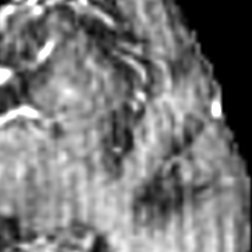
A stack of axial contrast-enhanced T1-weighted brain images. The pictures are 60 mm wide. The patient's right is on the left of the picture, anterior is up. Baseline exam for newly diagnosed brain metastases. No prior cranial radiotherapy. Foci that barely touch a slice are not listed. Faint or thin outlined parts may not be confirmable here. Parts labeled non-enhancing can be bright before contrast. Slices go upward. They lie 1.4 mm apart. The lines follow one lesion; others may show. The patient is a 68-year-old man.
Slice 1: the lesion has no outline here.
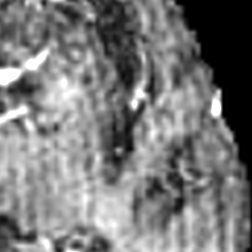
Slice 2: 6 × 4 mm.
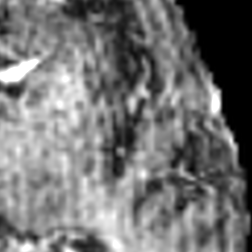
Slice 3: 8 × 6 mm.
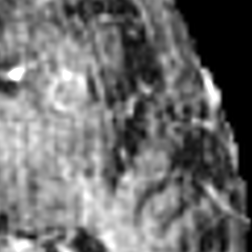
Slice 4: 11 × 10 mm, with a non-enhancing core.
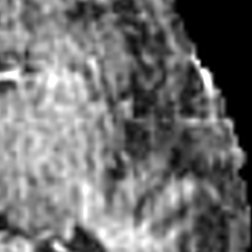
Slice 5: 11 × 10 mm, with a non-enhancing core.
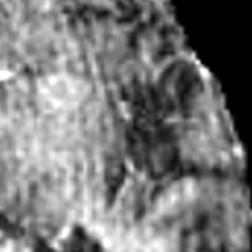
Slice 6: 8 × 7 mm, with a non-enhancing core.
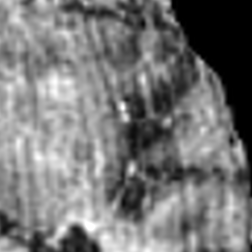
Slice 7: 8 × 5 mm.
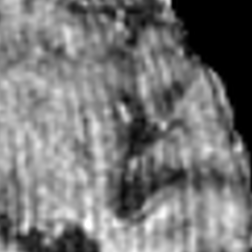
Slice 8: the lesion has no outline here.
Findings: There is an enhancing nodule in the left deep gray matter. It measures 11 × 10 mm in the axial plane and 9 mm in total height, with a volume of 0.38 mL. About 17% of the lesion does not enhance.